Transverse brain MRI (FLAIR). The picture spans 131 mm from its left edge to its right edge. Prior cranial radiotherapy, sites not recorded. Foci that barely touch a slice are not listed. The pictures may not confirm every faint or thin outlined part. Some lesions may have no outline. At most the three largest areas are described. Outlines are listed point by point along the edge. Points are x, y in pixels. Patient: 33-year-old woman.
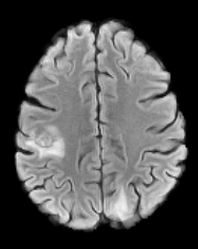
Bright signal of 24 × 19 mm, edema or treatment change, borders a 22 × 14 mm lesion in the right frontoparietal region. Extent of the bright signal: outline 49,125 54,125 55,127 57,127 58,131 60,132 65,142 65,154 60,159 55,156 45,156 40,158 37,155 37,152 48,151 54,142 49,135 43,132. An area of bright signal 22 × 14 mm across, edema or treatment change, touches no outlined lesion on this slice. Extent of the bright signal: outline 121,187 127,195 128,207 130,208 130,217 127,220 114,219 109,215 110,206 116,200. A further patch of bright signal, 11 × 5 mm, borders the lesion in the right frontoparietal region. Extent of the bright signal: outline 25,138 29,139 29,144 33,148 35,148 36,151 33,151 31,148 27,148 24,145 24,139.